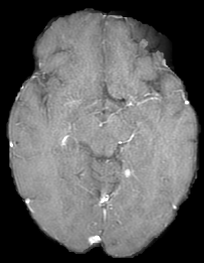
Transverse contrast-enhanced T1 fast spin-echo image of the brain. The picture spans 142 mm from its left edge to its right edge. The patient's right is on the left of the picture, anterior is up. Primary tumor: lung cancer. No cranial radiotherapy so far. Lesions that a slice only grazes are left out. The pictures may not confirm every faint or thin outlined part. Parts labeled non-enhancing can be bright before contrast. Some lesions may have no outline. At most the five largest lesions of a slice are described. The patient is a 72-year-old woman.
{"lesion 1": "enhancing nodule near the tentorium on the left, 6 × 5 mm"}